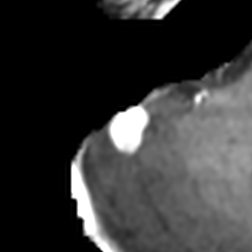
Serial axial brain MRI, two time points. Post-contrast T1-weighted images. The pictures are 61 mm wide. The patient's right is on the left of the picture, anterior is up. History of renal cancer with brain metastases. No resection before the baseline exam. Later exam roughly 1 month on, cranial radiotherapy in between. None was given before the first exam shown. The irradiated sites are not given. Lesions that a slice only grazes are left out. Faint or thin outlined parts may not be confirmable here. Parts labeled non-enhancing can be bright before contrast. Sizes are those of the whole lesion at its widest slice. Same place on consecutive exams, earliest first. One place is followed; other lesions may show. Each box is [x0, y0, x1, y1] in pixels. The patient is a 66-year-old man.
First exam: 12 × 10 mm, 0.60 mL, box [109, 106, 150, 155].
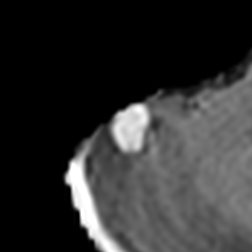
Second exam: 13 × 10 mm, 0.56 mL, box [112, 103, 150, 153].
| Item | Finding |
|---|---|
| Lesion | metastasis in the right cerebellar hemisphere |
| Second exam | measures about the same, 13 mm |